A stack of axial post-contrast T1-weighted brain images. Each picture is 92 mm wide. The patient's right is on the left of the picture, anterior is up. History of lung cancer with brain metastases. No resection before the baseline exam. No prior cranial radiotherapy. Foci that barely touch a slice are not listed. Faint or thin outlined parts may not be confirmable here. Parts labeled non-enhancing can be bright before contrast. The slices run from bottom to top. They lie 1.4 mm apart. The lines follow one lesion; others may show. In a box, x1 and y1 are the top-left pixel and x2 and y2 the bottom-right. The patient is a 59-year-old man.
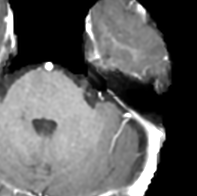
Slice 1: the lesion has no outline here.
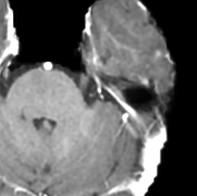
Slice 2: 4 mm, box x1=155 y1=51 x2=163 y2=58.
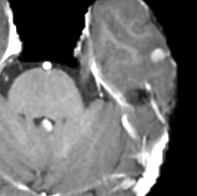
Slice 3: 9 × 8 mm, box x1=149 y1=47 x2=167 y2=64.
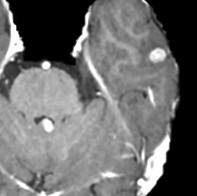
Slice 4: 10 × 8 mm, box x1=149 y1=46 x2=167 y2=64.
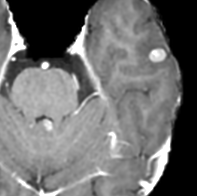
Slice 5: 9 × 8 mm, box x1=149 y1=47 x2=167 y2=63.
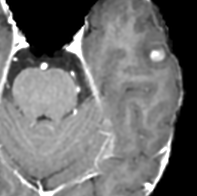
Slice 6: 8 × 7 mm, box x1=149 y1=50 x2=165 y2=63.
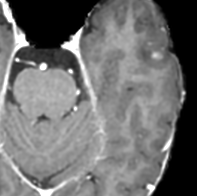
Slice 7: 7 × 5 mm, box x1=150 y1=50 x2=164 y2=61.
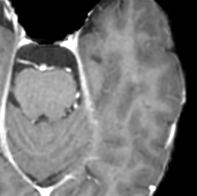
Slice 8: the lesion has no outline here.
The images show a metastasis in the left temporal lobe. It measures 10 × 8 mm in the axial plane and 9 mm in total height, with a volume of 0.31 mL.